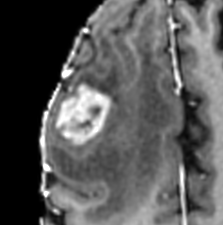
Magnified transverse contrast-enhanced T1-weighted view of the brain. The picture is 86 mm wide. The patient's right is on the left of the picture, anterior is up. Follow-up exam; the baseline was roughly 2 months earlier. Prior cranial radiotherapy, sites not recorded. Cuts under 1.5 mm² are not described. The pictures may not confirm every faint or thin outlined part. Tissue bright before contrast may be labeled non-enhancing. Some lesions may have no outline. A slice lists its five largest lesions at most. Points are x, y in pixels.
In the right frontal lobe there is a metastasis, 37 × 25 mm in two parts. A non-enhancing core lies within it. In the picture: parts at (54, 95) and (81, 117).